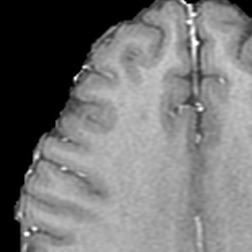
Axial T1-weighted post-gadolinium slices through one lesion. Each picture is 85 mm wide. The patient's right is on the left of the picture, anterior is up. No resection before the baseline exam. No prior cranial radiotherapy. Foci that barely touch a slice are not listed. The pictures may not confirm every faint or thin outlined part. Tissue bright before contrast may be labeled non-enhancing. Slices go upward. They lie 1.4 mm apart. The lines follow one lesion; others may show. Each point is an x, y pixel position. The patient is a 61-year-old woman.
Slice 1: the lesion has no outline here.
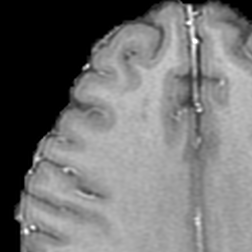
Slice 2: 6 × 4 mm, with a part labeled non-enhancing, (75, 166).
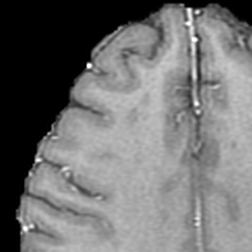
Slice 3: 6 × 3 mm, with a part labeled non-enhancing, (74, 165).
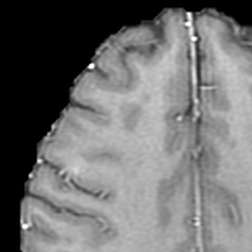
Slice 4: 9 × 6 mm, with a part labeled non-enhancing, (68, 171).
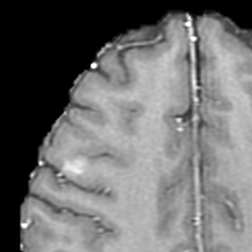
Slice 5: 10 × 7 mm, with a part labeled non-enhancing, (70, 170).
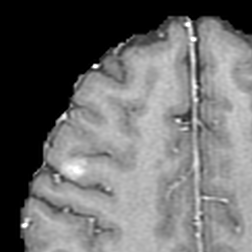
Slice 6: 9 × 7 mm, with a part labeled non-enhancing, (73, 168).
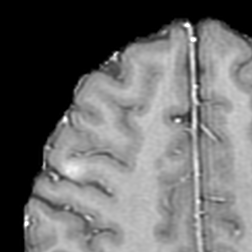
Slice 7: 7 × 6 mm, with a part labeled non-enhancing, (72, 168).
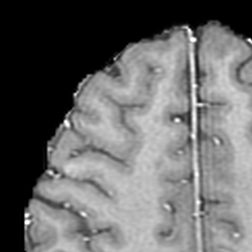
Slice 8: 5 mm, (71, 166).
- The images show a metastatic lesion in the right frontal lobe.
- It measures 10 × 7 mm in the axial plane and 9 mm in total height, with a volume of 0.27 mL.
- The part labeled non-enhancing makes up 64% of its volume.